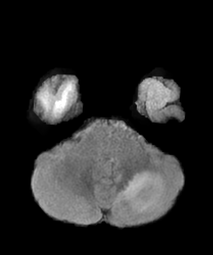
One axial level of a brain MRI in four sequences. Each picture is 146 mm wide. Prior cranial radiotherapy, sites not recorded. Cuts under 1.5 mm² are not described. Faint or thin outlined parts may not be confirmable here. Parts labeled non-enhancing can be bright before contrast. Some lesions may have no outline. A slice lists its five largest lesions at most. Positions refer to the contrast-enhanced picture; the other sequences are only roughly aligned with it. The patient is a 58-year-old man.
FLAIR image.
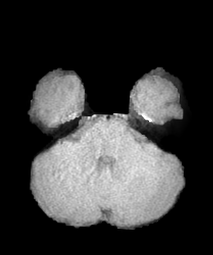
Pre-contrast T1-weighted image.
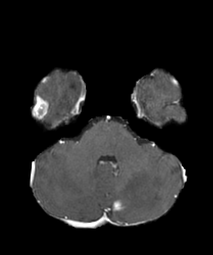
Contrast-enhanced T1-weighted image.
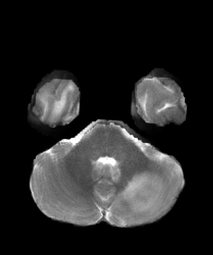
T2-weighted image.
- This slice shows two metastases.
- An enhancing metastasis, 17 × 12 mm, lies in the right temporal lobe. A small part of it does not enhance. Bright T2/FLAIR signal (edema or treatment change) of 32 × 23 mm surrounds it.
- There is a metastasis in the left medial cerebellum, measuring 8 × 8 mm. Bright T2/FLAIR signal (edema or treatment change) of 36 × 26 mm surrounds it.